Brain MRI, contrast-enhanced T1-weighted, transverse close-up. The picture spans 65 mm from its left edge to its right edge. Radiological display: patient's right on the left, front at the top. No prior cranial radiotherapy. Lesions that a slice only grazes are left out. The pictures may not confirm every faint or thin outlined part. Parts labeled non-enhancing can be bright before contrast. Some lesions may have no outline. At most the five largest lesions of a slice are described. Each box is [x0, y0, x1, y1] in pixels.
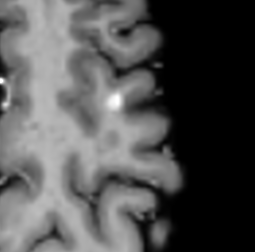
Findings: An enhancing metastasis, 5 mm, lies in the left frontal lobe. Position: box [103, 95, 120, 111].
Impression: Enhancing nodule in the left frontal lobe.